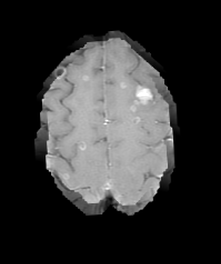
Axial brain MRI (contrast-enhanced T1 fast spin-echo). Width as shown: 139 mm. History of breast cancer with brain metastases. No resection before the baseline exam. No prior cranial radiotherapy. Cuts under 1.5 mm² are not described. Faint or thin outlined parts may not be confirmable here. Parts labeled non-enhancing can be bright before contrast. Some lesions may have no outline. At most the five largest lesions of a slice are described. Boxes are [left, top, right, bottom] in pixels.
In the right frontal lobe there is a poorly enhancing lesion, 9 × 8 mm. Position: box [54, 68, 68, 80]. A lesion in the right frontal lobe measures 7 × 6 mm. Location in the picture: box [78, 141, 87, 152]. In the right frontal lobe there is a poorly enhancing lesion, 6 × 5 mm. Location in the picture: box [82, 77, 90, 83]. In the left frontal lobe there is a metastatic lesion, 19 × 12 mm. In the picture: box [129, 87, 152, 113].